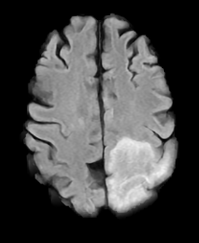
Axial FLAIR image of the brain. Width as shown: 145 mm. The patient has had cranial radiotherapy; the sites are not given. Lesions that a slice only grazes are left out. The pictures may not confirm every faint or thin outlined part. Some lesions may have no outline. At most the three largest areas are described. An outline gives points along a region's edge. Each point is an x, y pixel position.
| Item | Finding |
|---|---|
| Edema 1 | 56 × 43 mm in the left parietal lobe; outline (126, 136) (151, 143) (160, 160) (169, 153) (170, 165) (165, 176) (146, 187) (150, 195) (147, 199) (119, 211) (115, 207) (124, 203) (124, 196) (117, 186) (108, 191) (107, 180) (112, 175) (107, 170) (107, 163) (109, 152) |